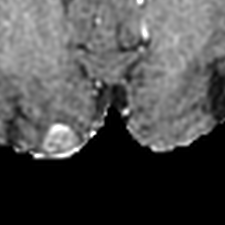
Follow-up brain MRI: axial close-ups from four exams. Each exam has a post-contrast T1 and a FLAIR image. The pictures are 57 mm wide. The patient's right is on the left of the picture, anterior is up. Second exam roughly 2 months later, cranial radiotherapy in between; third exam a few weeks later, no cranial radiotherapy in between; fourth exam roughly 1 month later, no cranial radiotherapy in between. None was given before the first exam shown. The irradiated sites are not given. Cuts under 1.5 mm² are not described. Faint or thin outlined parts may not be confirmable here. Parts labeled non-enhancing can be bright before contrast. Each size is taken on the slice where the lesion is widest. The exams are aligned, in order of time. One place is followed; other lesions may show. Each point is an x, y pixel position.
First exam: 10 × 9 mm, 0.37 mL, (59, 141).
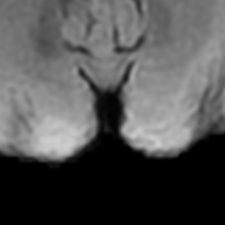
First exam, FLAIR: edema 11 × 9 mm at this level, 0.32 mL in all.
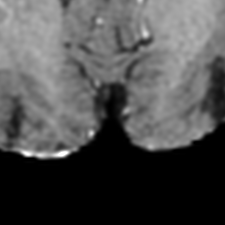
Second exam: no lesion outlined at this place.
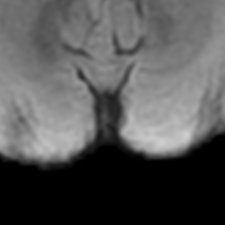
Second exam, FLAIR image.
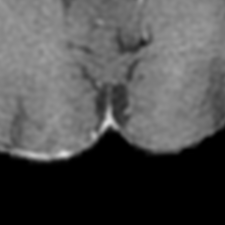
Third exam: no lesion outlined at this place.
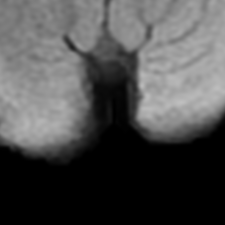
Third exam, FLAIR image.
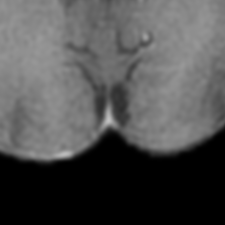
Fourth exam: no lesion outlined at this place.
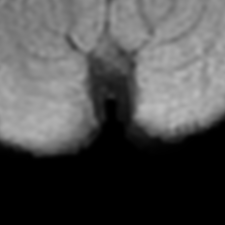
Fourth exam, FLAIR image.
Findings: A metastasis in the right cerebellar hemisphere is followed. On the second exam, it is not outlined any more (10 mm before). On the third exam, it still has no outline. On the fourth exam, it still has no outline.
Impression: Lesion in the right cerebellar hemisphere: no longer outlined.